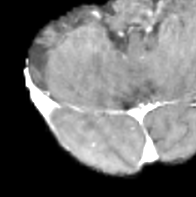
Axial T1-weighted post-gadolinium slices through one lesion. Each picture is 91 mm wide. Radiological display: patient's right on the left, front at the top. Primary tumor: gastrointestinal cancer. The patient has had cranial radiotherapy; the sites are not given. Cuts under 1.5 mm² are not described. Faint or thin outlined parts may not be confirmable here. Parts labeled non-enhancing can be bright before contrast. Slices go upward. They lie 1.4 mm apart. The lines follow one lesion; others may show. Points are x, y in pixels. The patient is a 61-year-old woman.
Slice 1: the lesion has no outline here.
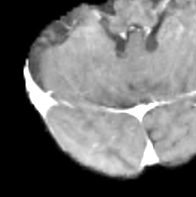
Slice 2: 10 × 6 mm, with a part labeled non-enhancing, (140, 64).
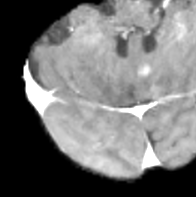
Slice 3: 9 × 7 mm, with a part labeled non-enhancing, (141, 69).
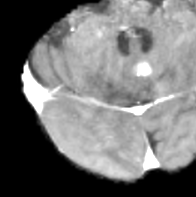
Slice 4: 11 × 8 mm, with a part labeled non-enhancing, (141, 68).
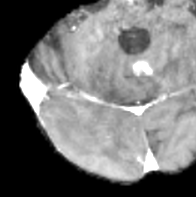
Slice 5: 11 × 8 mm, with a part labeled non-enhancing, (139, 67).
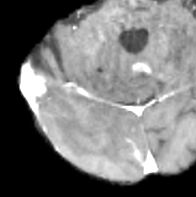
Slice 6: 10 × 6 mm, with a part labeled non-enhancing, (138, 67).
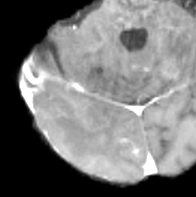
Slice 7: 9 × 5 mm in two parts, parts at (132, 67) and (145, 73).
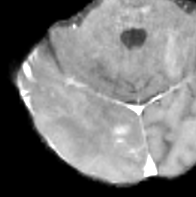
Slice 8: 2 mm, faint, (145, 74).
There is a metastatic lesion in the cerebellum near the midline. It measures 11 × 8 mm in the axial plane and 10 mm in total height, with a volume of 0.32 mL. The part labeled non-enhancing makes up 58% of its volume.